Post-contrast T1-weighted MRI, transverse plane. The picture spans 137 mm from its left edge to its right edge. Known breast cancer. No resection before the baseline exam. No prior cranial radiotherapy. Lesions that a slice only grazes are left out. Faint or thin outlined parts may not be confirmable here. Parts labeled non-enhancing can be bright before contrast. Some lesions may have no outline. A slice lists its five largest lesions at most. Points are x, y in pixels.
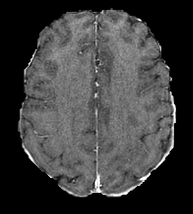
Three lesions are outlined on this slice. There is a thin, surface-based enhancing metastasis over the right frontotemporal region, measuring 64 mm from end to end in six parts. In the picture: largest parts at (21, 111) and (26, 68) and (34, 54). A sheet-like enhancing lesion, 22 mm long and up to 3 mm thick, lies over the right parieto-occipital region. Location in the picture: (65, 189). There is a sheet-like enhancing lesion over the left cerebral hemisphere, measuring 114 mm from end to end in eight parts. Location in the picture: largest parts at (126, 192) and (166, 154) and (171, 98).